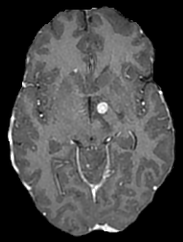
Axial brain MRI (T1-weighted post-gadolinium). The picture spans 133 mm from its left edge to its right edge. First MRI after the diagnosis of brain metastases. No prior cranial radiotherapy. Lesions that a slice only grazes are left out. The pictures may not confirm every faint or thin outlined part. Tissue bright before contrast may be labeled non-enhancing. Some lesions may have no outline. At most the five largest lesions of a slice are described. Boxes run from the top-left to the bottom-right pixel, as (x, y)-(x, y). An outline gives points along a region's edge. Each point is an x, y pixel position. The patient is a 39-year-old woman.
{"lesions on this slice": 3, "lesion 1": "enhancing metastasis in the right cerebral hemisphere, 4 mm; box (73, 68)-(79, 73)", "lesion 2": "metastasis in the cerebellum near the midline, 2 mm; box (86, 165)-(89, 167)", "lesion 3": "metastasis in the left cerebral hemisphere, 10 × 9 mm; outline (100, 102) (108, 103) (109, 108) (105, 114) (100, 114) (96, 110) (97, 104)"}